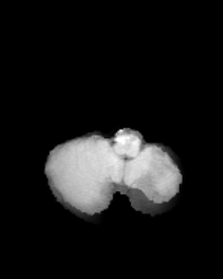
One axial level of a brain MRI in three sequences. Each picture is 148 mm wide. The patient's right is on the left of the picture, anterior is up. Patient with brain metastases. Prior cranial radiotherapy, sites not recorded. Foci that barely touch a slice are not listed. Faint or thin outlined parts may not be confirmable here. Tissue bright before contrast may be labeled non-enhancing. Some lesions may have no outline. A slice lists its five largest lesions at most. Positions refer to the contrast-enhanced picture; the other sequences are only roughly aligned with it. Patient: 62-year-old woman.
Pre-contrast T1-weighted image.
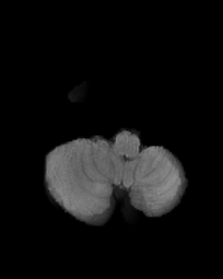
T2 FLAIR image.
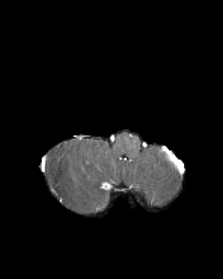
T1-weighted post-gadolinium image.
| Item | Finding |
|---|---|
| Lesion 1 | enhancing nodule in the right medial cerebellum, 9 × 5 mm |